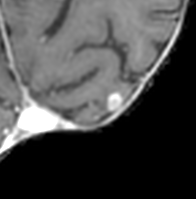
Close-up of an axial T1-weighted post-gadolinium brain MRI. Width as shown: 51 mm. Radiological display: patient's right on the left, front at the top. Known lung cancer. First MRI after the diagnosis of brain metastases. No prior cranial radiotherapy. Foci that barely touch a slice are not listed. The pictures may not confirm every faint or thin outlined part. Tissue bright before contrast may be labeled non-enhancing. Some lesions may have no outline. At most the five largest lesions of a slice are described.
{"lesion 1": "enhancing metastasis in the left occipital lobe, 6 × 5 mm"}